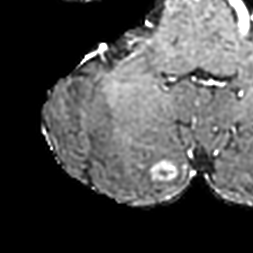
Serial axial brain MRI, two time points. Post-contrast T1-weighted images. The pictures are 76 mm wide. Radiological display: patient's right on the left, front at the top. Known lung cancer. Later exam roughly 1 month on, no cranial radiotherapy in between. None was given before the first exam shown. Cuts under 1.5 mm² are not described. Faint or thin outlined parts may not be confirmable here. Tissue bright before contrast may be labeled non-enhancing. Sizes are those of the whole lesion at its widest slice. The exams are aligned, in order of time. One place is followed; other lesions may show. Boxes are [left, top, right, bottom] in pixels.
First exam: 9 × 7 mm, 0.27 mL, box [150, 159, 178, 183].
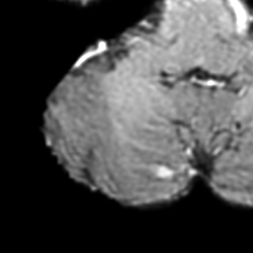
Second exam: 8 × 4 mm, 0.09 mL, box [149, 164, 172, 180].
{"lesion": "metastasis in the right cerebellar hemisphere", "second exam": "measures 8 mm, previously 9 mm (volume 0.27 to 0.09 mL)"}